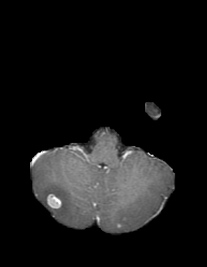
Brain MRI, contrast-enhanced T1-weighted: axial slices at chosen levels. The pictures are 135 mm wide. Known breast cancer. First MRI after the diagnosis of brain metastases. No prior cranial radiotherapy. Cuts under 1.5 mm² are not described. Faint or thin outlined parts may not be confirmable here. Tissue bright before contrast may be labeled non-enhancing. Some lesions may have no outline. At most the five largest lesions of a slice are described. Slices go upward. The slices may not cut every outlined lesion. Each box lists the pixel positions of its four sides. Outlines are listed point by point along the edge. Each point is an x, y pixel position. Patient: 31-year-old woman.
Slice 1: Enhancing lesion in the right cerebellar hemisphere, 12 × 9 mm; enhancing nodule in the left cerebellar hemisphere, 3 mm; poorly enhancing lesion in the left cerebellar hemisphere, 3 mm, box left=122, top=217, right=126, bottom=221.
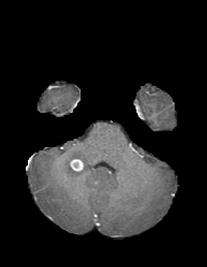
Slice 2: Enhancing lesion in the right cerebellar hemisphere, 10 × 9 mm.
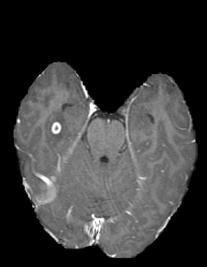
Slice 3: Enhancing lesion in the right temporal lobe, 9 × 7 mm.
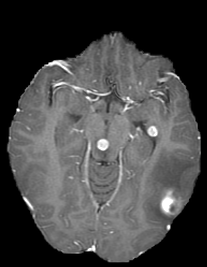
Slice 4: Enhancing lesion in the brainstem, 9 × 9 mm; enhancing lesion in the left cerebral hemisphere, 8 × 8 mm; ring-enhancing lesion in the left temporoparietal region, 19 × 17 mm.
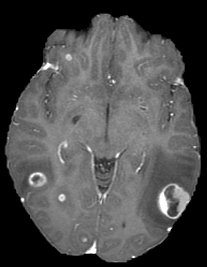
Slice 5: Ring-enhancing metastasis in the right temporoparietal region, 13 × 12 mm; enhancing lesion in the right temporo-occipital region, 6 × 6 mm; enhancing lesion in the right frontal lobe, 6 × 5 mm; metastasis in the right occipital lobe, 4 mm; ring-enhancing metastasis in the left temporoparietal region, 24 × 22 mm.
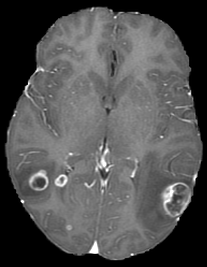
Slice 6: Ring-enhancing metastasis in the right temporoparietal region, 15 × 13 mm; enhancing nodule in the right cerebral hemisphere, 10 × 8 mm; faint lesion in the right parieto-occipital region, 5 mm, box left=65, top=224, right=72, bottom=231; ring-enhancing metastasis in the left temporoparietal region, 24 × 20 mm.
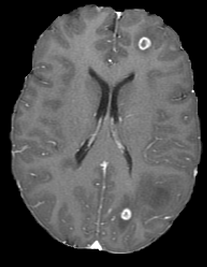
Slice 7: Poorly enhancing lesion in the right parietal lobe, 3 mm, box left=68, top=169, right=72, bottom=172; lesion in the right frontal lobe, 4 mm, box left=97, top=7, right=102, bottom=13; enhancing nodule in the paramedian parieto-occipital region, 5 mm; enhancing lesion in the left parieto-occipital region, 9 × 8 mm; enhancing metastasis in the left frontal lobe, 10 × 9 mm.
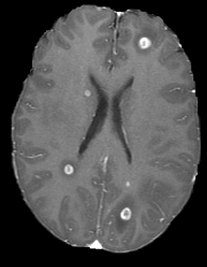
Slice 8: Metastasis in the right parietal lobe, 8 × 7 mm; enhancing metastasis in the right deep gray matter, 5 × 4 mm; enhancing nodule in the left parieto-occipital region, 9 × 8 mm; metastasis in the left parietal lobe, 4 mm; enhancing lesion in the left frontal lobe, 8 × 8 mm (six outlined lesions in all).
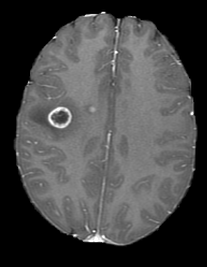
Slice 9: Metastasis in the right frontal lobe, 17 × 15 mm.
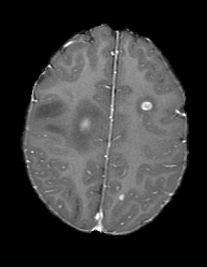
Slice 10: Enhancing metastasis in the right frontal lobe, 7 × 6 mm; enhancing lesion in the left parietal lobe, 5 × 5 mm; enhancing nodule in the left frontal lobe, 9 × 7 mm.
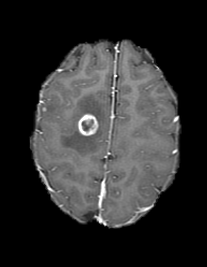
Slice 11: Enhancing lesion in the right frontal lobe, 4 mm; metastatic lesion in the right frontal lobe, 15 × 14 mm.
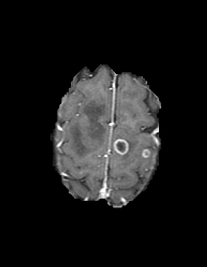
Slice 12: Enhancing nodule in the left frontoparietal region, 12 × 11 mm; enhancing lesion in the left frontoparietal region, 7 × 6 mm.
Outlined metastases on these slices: 28. The largest by volume lies in the left temporoparietal region and measures 24 × 22 mm.